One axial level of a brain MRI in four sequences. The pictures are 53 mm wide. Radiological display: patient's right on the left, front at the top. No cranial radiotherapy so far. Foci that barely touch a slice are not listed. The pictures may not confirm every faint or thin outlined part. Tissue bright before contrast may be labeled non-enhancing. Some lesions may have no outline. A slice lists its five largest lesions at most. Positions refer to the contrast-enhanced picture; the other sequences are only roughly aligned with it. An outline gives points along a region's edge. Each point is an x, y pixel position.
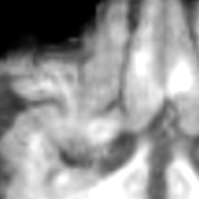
Unenhanced T1-weighted image.
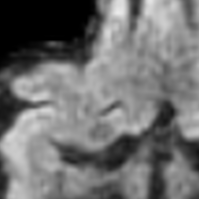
T2 FLAIR image.
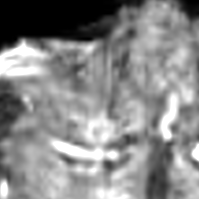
T1-weighted post-gadolinium image.
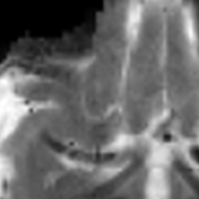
T2-weighted image.
- A metastasis, 10 × 9 mm, lies in the right cerebral hemisphere. Position: outline (99, 116) (111, 120) (117, 136) (103, 150) (88, 145) (80, 134) (86, 119).